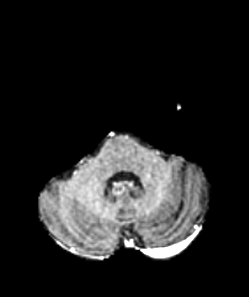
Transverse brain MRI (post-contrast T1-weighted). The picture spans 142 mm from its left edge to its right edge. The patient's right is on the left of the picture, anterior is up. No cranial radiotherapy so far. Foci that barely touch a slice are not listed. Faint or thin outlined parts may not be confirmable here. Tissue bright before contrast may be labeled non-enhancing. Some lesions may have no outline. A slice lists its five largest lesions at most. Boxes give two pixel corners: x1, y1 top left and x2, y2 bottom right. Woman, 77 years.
There is a lesion in the right cerebellar hemisphere, measuring 2 mm. It barely stands out from the surrounding brain here. Location in the picture: box x1=86 y1=225 x2=90 y2=228. An enhancing lesion in the cerebellum near the midline measures 10 × 8 mm. Its center does not enhance. Position: box x1=112 y1=181 x2=127 y2=195.